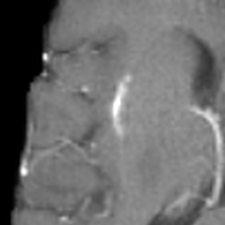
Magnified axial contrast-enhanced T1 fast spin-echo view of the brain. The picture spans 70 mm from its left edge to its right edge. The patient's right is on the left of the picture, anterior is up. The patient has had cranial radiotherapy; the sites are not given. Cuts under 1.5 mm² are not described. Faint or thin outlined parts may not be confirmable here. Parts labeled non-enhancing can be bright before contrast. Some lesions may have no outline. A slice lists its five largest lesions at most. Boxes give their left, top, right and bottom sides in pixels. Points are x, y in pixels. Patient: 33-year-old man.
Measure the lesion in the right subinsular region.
About 20 × 8 mm.
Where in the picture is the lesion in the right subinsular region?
Box left=109, top=73, right=132, bottom=136.
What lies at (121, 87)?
There is an enhancing mass in the right subinsular region, measuring 20 × 8 mm. It has a part labeled non-enhancing.